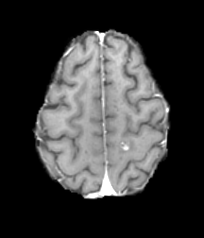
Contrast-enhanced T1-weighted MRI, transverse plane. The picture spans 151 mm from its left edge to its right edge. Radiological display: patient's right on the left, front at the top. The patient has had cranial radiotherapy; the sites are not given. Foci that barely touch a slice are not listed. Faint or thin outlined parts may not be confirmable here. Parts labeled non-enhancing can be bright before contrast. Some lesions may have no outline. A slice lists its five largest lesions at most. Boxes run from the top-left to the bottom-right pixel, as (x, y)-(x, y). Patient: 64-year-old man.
In the left frontoparietal region there is a metastasis, 8 × 6 mm. Location in the picture: box (121, 143)-(129, 151).